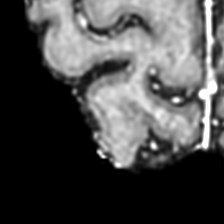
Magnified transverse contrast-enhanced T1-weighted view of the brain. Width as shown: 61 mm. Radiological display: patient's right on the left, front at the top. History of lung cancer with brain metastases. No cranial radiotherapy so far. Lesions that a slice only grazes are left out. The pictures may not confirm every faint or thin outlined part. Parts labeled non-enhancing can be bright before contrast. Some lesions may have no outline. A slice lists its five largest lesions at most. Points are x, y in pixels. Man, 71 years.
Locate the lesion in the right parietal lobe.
(96, 99).
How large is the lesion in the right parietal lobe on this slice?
About 2 mm.
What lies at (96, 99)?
In the right parietal lobe there is an enhancing metastasis, 2 mm.